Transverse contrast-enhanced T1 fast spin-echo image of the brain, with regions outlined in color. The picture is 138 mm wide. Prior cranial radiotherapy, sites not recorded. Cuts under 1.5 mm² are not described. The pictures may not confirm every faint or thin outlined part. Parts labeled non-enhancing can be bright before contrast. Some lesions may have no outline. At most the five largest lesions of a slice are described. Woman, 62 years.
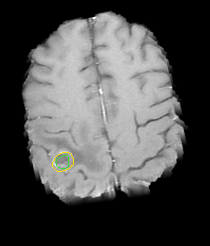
Yellow: tumor; green: non-enhancing core.
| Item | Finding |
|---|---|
| Lesion 1 | poorly enhancing lesion in the right frontoparietal region, 14 × 11 mm |